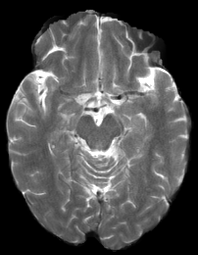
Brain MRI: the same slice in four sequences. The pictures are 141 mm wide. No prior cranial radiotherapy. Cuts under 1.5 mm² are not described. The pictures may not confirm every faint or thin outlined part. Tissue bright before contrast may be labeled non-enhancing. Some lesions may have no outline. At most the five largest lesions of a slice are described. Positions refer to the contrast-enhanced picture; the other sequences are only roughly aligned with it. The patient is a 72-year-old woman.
T2-weighted image.
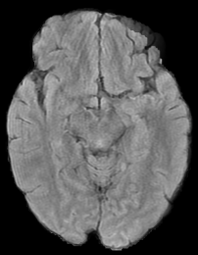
FLAIR image.
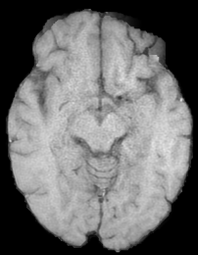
Unenhanced T1-weighted image.
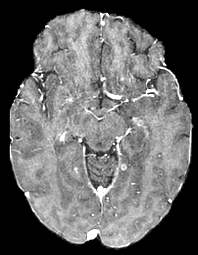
T1-weighted post-gadolinium image.
A metastasis, 6 × 5 mm, lies near the tentorium on the left.